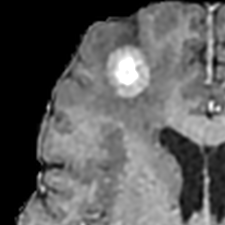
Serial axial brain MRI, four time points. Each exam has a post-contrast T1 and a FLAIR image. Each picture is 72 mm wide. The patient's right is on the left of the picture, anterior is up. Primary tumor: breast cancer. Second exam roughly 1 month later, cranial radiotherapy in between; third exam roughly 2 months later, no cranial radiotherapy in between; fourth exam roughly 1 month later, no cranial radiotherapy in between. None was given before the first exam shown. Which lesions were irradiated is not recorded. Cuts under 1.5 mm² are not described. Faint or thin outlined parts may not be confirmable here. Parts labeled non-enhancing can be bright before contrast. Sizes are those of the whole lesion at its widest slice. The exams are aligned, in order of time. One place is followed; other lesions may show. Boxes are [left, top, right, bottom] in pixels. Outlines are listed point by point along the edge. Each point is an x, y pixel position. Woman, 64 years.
First exam: 17 × 15 mm, 1.7 mL, outline 127,44 151,64 151,83 134,99 117,98 107,79 109,55.
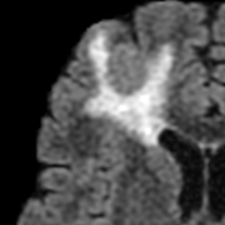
First exam, FLAIR: edema 42 × 34 mm at this level, 12 mL in all.
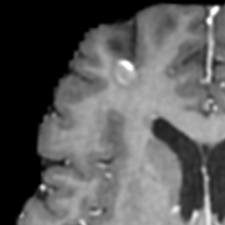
Second exam: 9 × 7 mm, 0.18 mL, faint, outline 118,60 129,60 137,74 127,84 119,84 113,73.
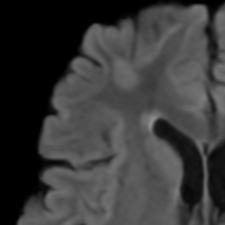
Second exam, FLAIR: no edema outlined at this level.
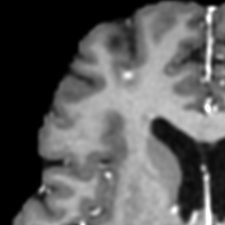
Third exam: 5 mm, 0.03 mL, box [121, 71, 135, 80].
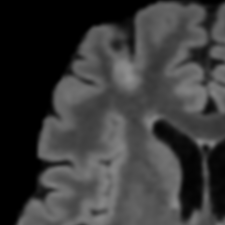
Third exam, FLAIR: edema 10 × 7 mm at this level, 0.21 mL in all.
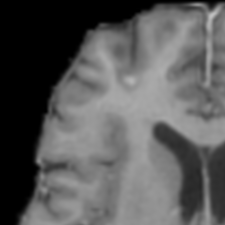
Fourth exam: 5 mm, 0.04 mL, faint, box [124, 75, 137, 84].
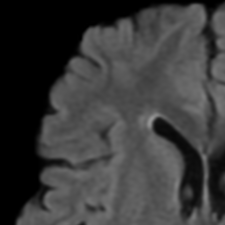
Fourth exam, FLAIR: no edema outlined at this level.
The images follow a lesion in the right frontal lobe. On the second exam, it decreased from 17 to 9 mm (volume 1.7 to 0.18 mL). On the third exam, it has shrunk from 9 to 5 mm. On the fourth exam, it measures 5 mm, previously 5 mm (volume 0.03 to 0.04 mL). Over the same time the edema decreased from 12 to 0.18 mL.